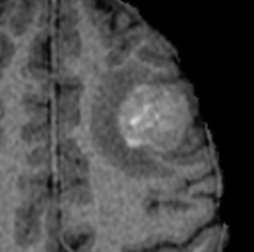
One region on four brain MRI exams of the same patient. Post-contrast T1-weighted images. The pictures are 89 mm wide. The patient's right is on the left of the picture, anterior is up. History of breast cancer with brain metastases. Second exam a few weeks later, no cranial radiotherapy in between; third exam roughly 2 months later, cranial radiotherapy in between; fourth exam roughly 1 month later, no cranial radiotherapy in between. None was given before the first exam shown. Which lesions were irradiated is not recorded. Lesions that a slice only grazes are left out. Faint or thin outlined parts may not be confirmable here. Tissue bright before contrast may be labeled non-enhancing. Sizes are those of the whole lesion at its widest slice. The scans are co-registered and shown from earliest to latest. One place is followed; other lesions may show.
First exam: 28 × 26 mm, 7.9 mL.
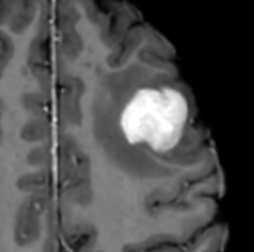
Second exam: 26 × 24 mm, 6.4 mL.
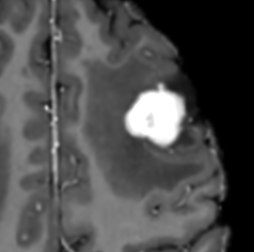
Third exam: 25 × 21 mm, 4.5 mL.
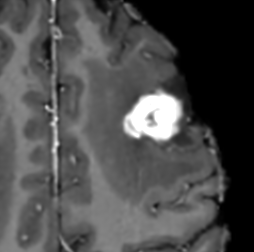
Fourth exam: 24 × 19 mm, 3.8 mL.
Findings: Target: a lesion in the left frontal lobe. On the second exam, it measures 26 mm, previously 28 mm (volume 7.9 to 6.4 mL). On the third exam, it measures 25 mm against 26 mm before (volume 6.4 to 4.5 mL). On the fourth exam, it measures 24 mm against 25 mm before (volume 4.5 to 3.8 mL).